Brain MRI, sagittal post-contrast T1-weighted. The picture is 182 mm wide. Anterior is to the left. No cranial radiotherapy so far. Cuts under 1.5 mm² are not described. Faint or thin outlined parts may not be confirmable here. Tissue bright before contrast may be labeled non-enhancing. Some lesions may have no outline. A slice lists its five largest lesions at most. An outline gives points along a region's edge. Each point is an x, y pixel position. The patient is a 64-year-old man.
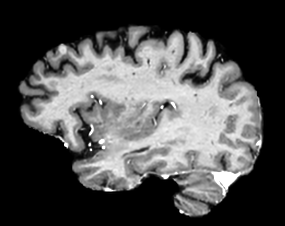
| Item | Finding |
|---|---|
| Lesion 1 | enhancing metastasis in the left frontal lobe, 7 × 6 mm; outline (61, 45) (67, 46) (67, 53) (62, 55) (58, 50) |